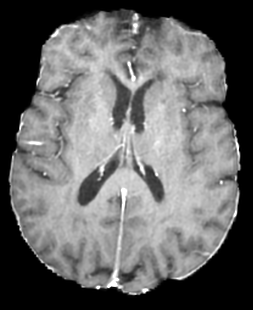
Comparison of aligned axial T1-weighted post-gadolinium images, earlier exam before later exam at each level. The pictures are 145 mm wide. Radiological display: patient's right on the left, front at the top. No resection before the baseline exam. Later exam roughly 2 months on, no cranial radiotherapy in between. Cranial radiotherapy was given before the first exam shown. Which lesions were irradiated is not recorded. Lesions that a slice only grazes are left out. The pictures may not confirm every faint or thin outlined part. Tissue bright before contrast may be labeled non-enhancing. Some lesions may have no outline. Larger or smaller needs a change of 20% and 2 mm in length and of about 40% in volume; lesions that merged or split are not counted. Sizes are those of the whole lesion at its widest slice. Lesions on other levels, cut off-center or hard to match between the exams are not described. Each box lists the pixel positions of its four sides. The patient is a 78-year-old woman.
Level 1, earlier: lesion near the midline, 3 mm, faint, box left=113, top=135, right=117, bottom=138.
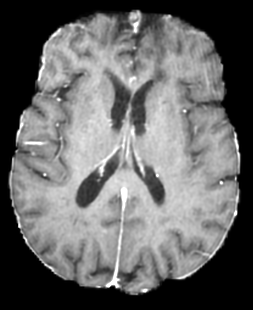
Level 1, later: the lesion near the midline is no longer outlined (previously 3 mm).
- Outlined metastases on the whole exam: one earlier, none now.
- Their total volume went from 0.005 to 0 mL.
- Among the lesions described: one no longer outlined.